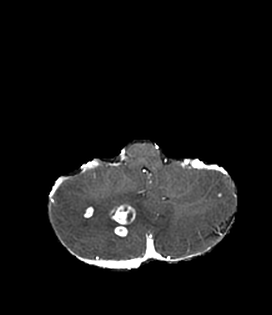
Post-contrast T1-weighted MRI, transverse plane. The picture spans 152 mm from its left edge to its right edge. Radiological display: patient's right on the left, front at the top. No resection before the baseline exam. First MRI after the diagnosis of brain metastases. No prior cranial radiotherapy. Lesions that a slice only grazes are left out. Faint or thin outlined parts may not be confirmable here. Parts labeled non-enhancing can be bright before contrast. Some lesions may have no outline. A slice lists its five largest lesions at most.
This slice shows three metastases. A metastasis in the right cerebellar hemisphere measures 8 × 6 mm. A centrally non-enhancing metastasis, 20 × 16 mm, lies in the medial cerebellum, mostly on the right. It is partly non-enhancing. There is an enhancing lesion in the left cerebellar hemisphere, measuring 2 mm.